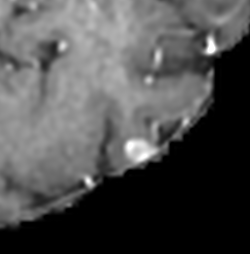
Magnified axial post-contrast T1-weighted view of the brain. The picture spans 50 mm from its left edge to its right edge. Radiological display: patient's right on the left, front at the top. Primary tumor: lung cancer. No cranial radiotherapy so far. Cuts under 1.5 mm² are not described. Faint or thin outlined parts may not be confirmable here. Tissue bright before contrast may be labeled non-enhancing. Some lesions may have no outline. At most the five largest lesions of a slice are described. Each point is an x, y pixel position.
- A metastasis, 6 × 6 mm, lies in the left parieto-occipital region. Location in the picture: (137, 150).